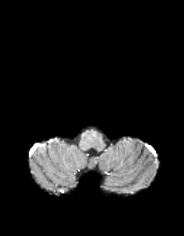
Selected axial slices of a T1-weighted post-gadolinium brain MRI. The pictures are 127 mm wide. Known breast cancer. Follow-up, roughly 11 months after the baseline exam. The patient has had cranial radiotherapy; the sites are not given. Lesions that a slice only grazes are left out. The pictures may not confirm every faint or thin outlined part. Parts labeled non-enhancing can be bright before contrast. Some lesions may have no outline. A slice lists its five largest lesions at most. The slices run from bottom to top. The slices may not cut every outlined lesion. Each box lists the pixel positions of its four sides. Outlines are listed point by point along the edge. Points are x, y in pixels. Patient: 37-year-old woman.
Slice 1: No lesion marked on this slice.
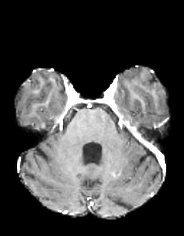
Slice 2: Enhancing nodule in the left cerebellar hemisphere, 7 × 6 mm, outline (112, 172) (115, 172) (115, 174) (117, 176) (118, 175) (118, 173) (121, 172) (121, 176) (119, 176) (118, 177) (118, 179) (116, 179) (114, 178) (113, 176) (112, 176).
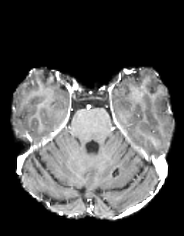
Slice 3: Poorly enhancing lesion in the left cerebellar hemisphere, 4 mm, box left=111, top=172, right=113, bottom=177.
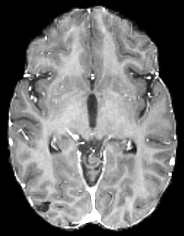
Slice 4: Lesion in the right frontal lobe, 3 mm, box left=35, top=65, right=38, bottom=68; surgical cavity in the right occipital lobe, 12 × 8 mm; outline (46, 202) (50, 202) (50, 209) (47, 212) (35, 212) (34, 211) (35, 206).
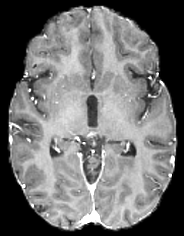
Slice 5: Poorly enhancing lesion in the right frontal lobe, 3 mm, box left=32, top=63, right=35, bottom=67; metastatic lesion in the left cerebral hemisphere, 3 mm, box left=138, top=173, right=139, bottom=177; surgical cavity in the right occipital lobe, 12 × 6 mm; outline (35, 205) (37, 206) (42, 205) (43, 207) (44, 206) (49, 206) (50, 209) (47, 211) (47, 213) (43, 213) (42, 212) (36, 213) (33, 210) (33, 207).
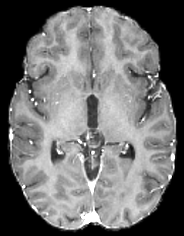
Slice 6: Lesion in the right frontal lobe, 5 mm, box left=33, top=65, right=38, bottom=71; lesion in the left cerebral hemisphere, 3 mm, box left=138, top=173, right=139, bottom=177; surgical cavity in the right occipital lobe, 10 × 5 mm; outline (44, 206) (49, 206) (50, 207) (50, 210) (49, 210) (47, 213) (43, 213) (41, 210) (35, 210) (38, 209) (40, 207) (43, 207).
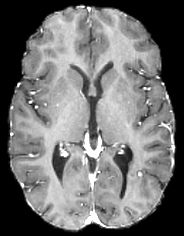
Slice 7: Lesion in the left cerebral hemisphere, 6 × 5 mm, outline (138, 172) (142, 172) (142, 176) (141, 178) (136, 179) (136, 173).
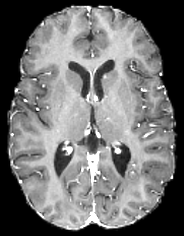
Slice 8: Lesion in the right parieto-occipital region, 12 × 6 mm, outline (61, 210) (65, 210) (65, 211) (67, 212) (67, 217) (65, 218) (66, 219) (65, 221) (67, 223) (67, 226) (63, 226) (63, 219) (61, 217); metastasis in the left cerebral hemisphere, 2 mm, box left=104, top=75, right=106, bottom=78; metastasis in the left parieto-occipital region, 3 mm, box left=131, top=172, right=134, bottom=175; enhancing metastasis in the left cerebral hemisphere, 3 mm, box left=132, top=165, right=135, bottom=168; metastatic lesion in the left cerebral hemisphere, 3 mm, box left=136, top=175, right=139, bottom=179.
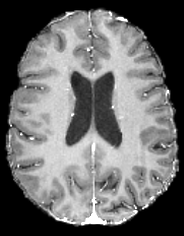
Slice 9: Faint lesion in the right cerebral hemisphere, 4 mm, box left=63, top=65, right=67, bottom=70.
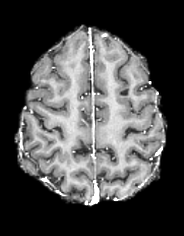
Slice 10: Surgical cavity in the left frontal lobe, 7 × 6 mm; outline (122, 88) (128, 88) (128, 94) (125, 96) (119, 94).
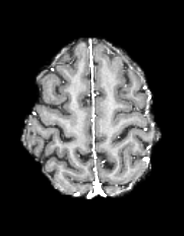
Slice 11: No metastasis is outlined at this level.
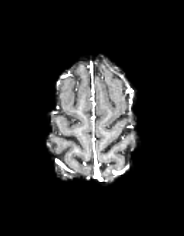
Slice 12: No metastasis recorded here.
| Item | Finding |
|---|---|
| Metastases | 10, total 0.54 mL |
| Largest by volume | 12 × 6 mm in the right parieto-occipital region |
| Compartments | 8 supratentorial, 2 infratentorial |
| Cavity | in the right occipital lobe, 13 × 8 mm, with no outlined tumor touching it |
| Cavity 2 | in the left frontal lobe, 7 × 6 mm, with no outlined tumor touching it |